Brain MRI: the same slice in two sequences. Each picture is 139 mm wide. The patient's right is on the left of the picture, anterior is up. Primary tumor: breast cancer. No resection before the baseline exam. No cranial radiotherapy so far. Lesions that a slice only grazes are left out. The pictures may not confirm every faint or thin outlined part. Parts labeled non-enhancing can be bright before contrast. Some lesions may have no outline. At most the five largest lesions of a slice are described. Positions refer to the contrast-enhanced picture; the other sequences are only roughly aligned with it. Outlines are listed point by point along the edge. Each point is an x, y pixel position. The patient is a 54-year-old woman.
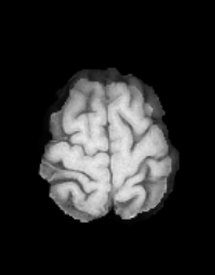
Unenhanced T1-weighted image.
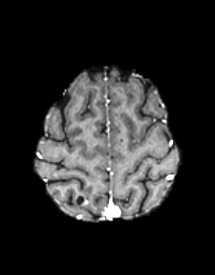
Contrast-enhanced T1-weighted image.
Findings: In the right parietal lobe there is a ring-enhancing lesion, 11 × 8 mm. It enhances as a rim around a non-enhancing center. In the picture: outline (79, 192) (91, 200) (87, 207) (72, 202).
Impression: Ring-enhancing lesion in the right parietal lobe.